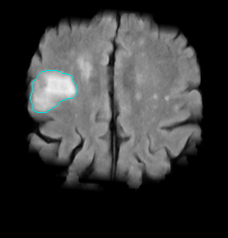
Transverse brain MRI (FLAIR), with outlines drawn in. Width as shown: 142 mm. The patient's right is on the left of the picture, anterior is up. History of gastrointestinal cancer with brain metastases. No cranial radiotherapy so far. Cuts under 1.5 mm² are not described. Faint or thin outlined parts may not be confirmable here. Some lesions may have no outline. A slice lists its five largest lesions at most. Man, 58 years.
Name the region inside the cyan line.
Edema, covering 5.2 cm² of this slice.